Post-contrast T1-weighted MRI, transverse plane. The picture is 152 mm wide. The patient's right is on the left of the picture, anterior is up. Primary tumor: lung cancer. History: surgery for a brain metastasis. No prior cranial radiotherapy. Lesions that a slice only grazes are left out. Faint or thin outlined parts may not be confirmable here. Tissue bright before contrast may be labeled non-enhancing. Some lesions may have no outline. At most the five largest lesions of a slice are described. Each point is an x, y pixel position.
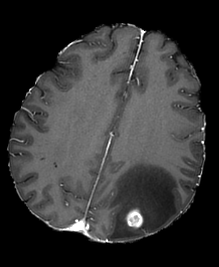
- A metastatic lesion, 15 × 14 mm, lies in the left parieto-occipital region. Position: (134, 218).